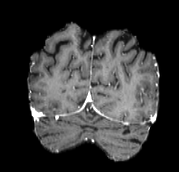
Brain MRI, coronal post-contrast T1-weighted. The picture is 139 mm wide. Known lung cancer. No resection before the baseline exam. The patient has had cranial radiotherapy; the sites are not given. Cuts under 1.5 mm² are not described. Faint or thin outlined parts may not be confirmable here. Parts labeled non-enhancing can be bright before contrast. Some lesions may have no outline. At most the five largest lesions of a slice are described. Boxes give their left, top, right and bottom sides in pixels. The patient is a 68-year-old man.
There is a surgical cavity near the tentorium on the left, 10 × 7 mm on this slice. Position: box left=123, top=120, right=131, bottom=130.